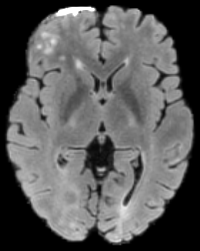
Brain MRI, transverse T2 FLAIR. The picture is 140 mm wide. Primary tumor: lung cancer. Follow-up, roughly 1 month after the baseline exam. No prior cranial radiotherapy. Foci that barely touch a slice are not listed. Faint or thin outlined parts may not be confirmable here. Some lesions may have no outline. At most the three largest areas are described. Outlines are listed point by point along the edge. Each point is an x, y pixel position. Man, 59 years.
Findings: Bright signal of 14 × 7 mm, edema or treatment change, lies around the site of surgery in the right frontal lobe. Extent of the bright signal: outline 38,43 43,43 43,45 46,47 47,50 50,50 51,48 54,48 54,54 53,55 44,54 42,50 38,50 37,48. Edema of 7 × 6 mm is seen at this level, with no outlined lesion in it. Extent of the bright signal: outline 75,60 81,61 81,68 75,67. Bright signal of 7 × 4 mm, edema or treatment change, lies around the site of surgery in the right frontal lobe. Extent of the bright signal: outline 41,31 48,31 50,34 44,34 41,37.